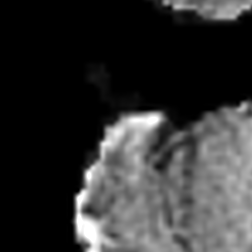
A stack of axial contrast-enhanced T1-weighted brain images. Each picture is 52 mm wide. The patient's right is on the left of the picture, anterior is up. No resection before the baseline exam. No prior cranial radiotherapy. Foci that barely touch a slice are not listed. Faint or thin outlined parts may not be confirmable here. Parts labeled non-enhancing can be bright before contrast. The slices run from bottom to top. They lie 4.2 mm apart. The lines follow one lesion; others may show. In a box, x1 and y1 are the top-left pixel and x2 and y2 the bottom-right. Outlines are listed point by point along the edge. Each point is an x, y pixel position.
Slice 1: the lesion has no outline here.
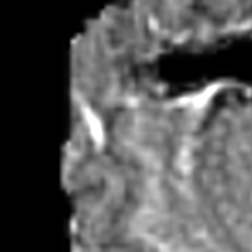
Slice 2: 7 × 4 mm, box x1=60 y1=143 x2=79 y2=176.
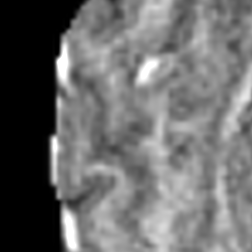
Slice 3: 10 mm long and up to 2 mm thick, box x1=50 y1=135 x2=60 y2=186.
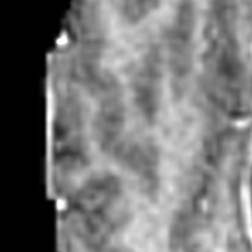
Slice 4: 25 mm long and up to 2 mm thick, outline 47,69 50,71 50,87 52,90 54,90 57,93 57,116 50,121 50,189 49,191 47,190 47,121 46,120.
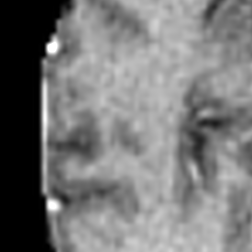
Slice 5: 21 mm long and up to 1 mm thick, box x1=43 y1=85 x2=47 y2=188.
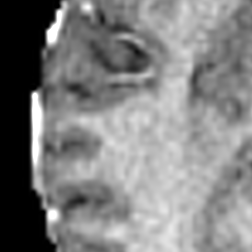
Slice 6: 20 mm long and up to 2 mm thick, box x1=33 y1=93 x2=43 y2=190.
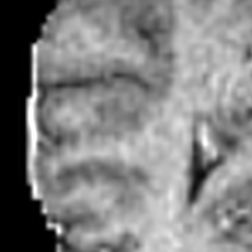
Slice 7: 32 mm long and up to 2 mm thick, box x1=26 y1=45 x2=37 y2=198.
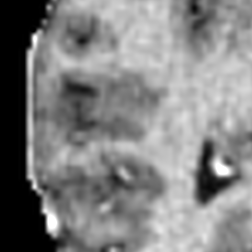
Slice 8: the lesion has no outline here.
Findings: The images show a thin, surface-based enhancing metastasis over the right temporal region. It extends over 32 mm in the axial plane and 27 mm in height; volume 0.80 mL.